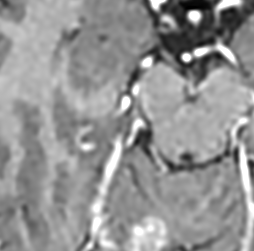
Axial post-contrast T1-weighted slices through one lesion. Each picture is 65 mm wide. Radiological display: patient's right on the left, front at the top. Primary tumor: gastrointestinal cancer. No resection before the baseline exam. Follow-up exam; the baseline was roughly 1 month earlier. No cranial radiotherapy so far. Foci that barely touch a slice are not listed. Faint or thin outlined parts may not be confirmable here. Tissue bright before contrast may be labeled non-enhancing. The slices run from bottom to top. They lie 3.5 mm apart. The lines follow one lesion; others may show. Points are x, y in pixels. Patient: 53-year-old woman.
Slice 1: the lesion has no outline here.
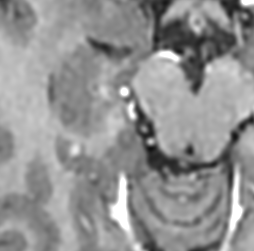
Slice 2: 6 × 2 mm in two parts, parts at (102, 78) and (103, 90).
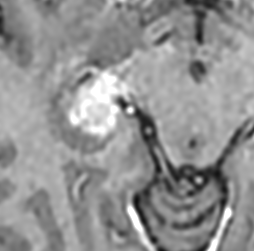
Slice 3: 19 × 16 mm, (95, 110).
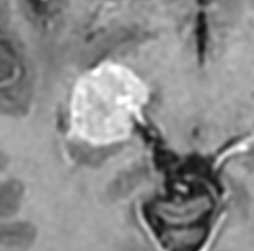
Slice 4: 24 × 21 mm, (108, 101).
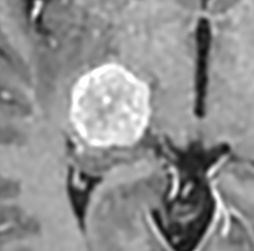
Slice 5: 23 × 22 mm, (110, 106).
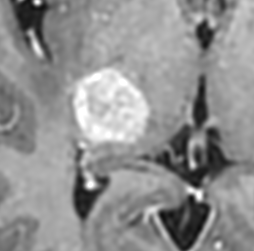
Slice 6: 22 × 19 mm, (108, 107).
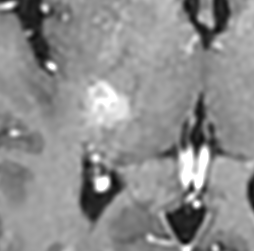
Slice 7: 15 × 13 mm, (107, 106).
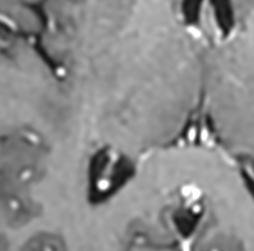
Slice 8: the lesion has no outline here.
The images show a metastasis in the right cerebral hemisphere. Overall size: 24 × 21 mm axially, 19 mm craniocaudally; volume 4.8 mL.